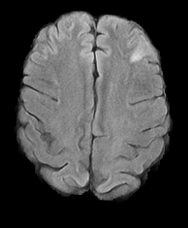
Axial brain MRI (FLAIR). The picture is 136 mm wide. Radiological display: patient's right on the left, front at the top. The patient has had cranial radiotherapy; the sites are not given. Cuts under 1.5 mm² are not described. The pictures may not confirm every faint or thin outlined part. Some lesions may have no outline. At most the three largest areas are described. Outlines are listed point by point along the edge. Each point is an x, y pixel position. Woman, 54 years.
Findings: Bright signal of 19 × 11 mm, edema or treatment change, borders a 142 × 58 mm lesion over the left cerebral hemisphere. Extent of the bright signal: outline (139, 41) (146, 41) (146, 45) (149, 47) (150, 53) (137, 62) (130, 62) (130, 56) (138, 45).
Impression: Perilesional edema or treatment change.